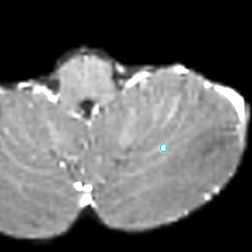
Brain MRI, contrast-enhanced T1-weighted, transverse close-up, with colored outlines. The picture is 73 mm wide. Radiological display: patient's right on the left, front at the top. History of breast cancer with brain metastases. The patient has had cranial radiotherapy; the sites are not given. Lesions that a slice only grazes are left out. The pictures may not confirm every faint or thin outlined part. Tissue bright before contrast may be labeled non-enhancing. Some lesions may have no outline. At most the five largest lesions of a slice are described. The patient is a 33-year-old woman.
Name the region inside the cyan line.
An enhancing lesion, 2 mm, lies in the left cerebellar hemisphere.